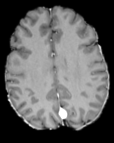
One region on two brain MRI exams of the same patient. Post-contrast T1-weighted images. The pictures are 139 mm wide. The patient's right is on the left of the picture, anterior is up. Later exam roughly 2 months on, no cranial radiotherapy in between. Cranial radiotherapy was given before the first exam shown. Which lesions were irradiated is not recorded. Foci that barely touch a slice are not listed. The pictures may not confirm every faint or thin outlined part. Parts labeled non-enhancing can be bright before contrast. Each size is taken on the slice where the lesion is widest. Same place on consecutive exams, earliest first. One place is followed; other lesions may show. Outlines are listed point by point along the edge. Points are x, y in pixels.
First exam: 136 mm across, 12 mL, faint, parts at (107, 73) and outline (94, 28) (97, 31) (98, 36) (92, 29).
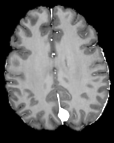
Second exam: 88 mm across, 4.9 mL in five parts, largest parts at outline (109, 92) (108, 101) (104, 108) (104, 110) (101, 114) (101, 116) (92, 123) (99, 115) (102, 110) (107, 98) (107, 93) and outline (110, 76) (110, 90) (106, 90) (109, 86) (108, 84) and (102, 49).
A plaque-like enhancing deposit over the left cerebral hemisphere is followed. On the second exam, it has a volume of 4.9 mL, previously 12 mL.